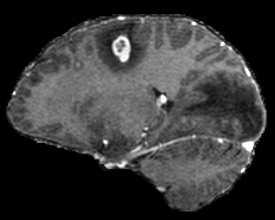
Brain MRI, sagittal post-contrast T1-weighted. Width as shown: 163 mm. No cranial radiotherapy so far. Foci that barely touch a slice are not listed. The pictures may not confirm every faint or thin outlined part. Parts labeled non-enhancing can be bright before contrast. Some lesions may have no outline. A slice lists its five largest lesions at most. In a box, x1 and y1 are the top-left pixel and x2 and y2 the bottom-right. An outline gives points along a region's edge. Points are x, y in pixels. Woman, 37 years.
Findings: A faint lesion, 3 mm, lies in the right frontal lobe. In the picture: box x1=76 y1=63 x2=80 y2=67. There is an enhancing lesion in the right frontal lobe, measuring 18 × 12 mm. It has a non-enhancing center. Location in the picture: outline 124,33 128,35 131,43 130,60 127,63 119,61 111,50 112,40 116,35.
Impression: Multiple brain metastases.